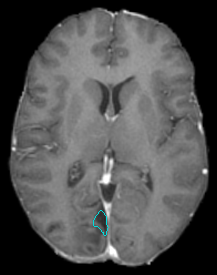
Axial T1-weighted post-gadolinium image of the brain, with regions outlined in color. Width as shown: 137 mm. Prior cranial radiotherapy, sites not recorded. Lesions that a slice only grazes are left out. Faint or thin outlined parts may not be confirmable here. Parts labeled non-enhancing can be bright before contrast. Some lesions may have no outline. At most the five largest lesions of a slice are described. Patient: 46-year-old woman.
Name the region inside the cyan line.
There is a surgical cavity in the paramedian parieto-occipital region, 16 × 8 mm on this slice.